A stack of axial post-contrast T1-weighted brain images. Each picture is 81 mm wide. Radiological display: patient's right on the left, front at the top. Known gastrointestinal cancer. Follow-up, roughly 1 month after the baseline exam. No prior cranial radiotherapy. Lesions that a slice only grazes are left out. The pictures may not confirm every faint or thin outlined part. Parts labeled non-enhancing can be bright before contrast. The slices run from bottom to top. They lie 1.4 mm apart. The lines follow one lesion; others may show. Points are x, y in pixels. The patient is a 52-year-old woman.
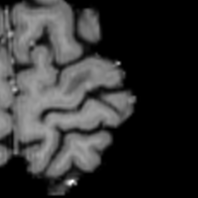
Slice 1: the lesion has no outline here.
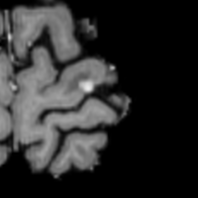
Slice 2: 7 × 6 mm, (86, 86).
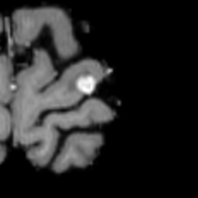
Slice 3: 9 × 8 mm, (85, 85).
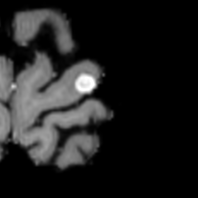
Slice 4: 10 × 9 mm, (84, 84).
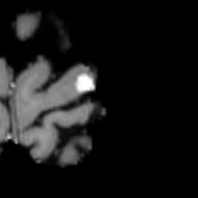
Slice 5: 9 × 8 mm, (84, 84).
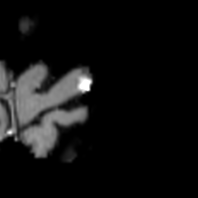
Slice 6: 8 × 7 mm, (84, 84).
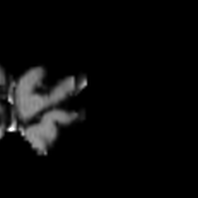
Slice 7: 2 mm, (83, 85).
Findings: The images show a metastasis in the left frontoparietal region. Overall size: 10 × 9 mm axially, 8 mm craniocaudally; volume 0.31 mL.